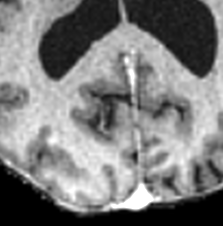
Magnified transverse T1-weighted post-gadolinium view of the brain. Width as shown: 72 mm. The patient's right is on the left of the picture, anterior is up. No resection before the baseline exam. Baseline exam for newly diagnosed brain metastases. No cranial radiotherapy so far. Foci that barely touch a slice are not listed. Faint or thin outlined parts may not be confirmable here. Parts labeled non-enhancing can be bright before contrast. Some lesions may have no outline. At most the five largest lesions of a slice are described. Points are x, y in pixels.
There is a metastasis in the right parieto-occipital region, measuring 6 × 3 mm. In the picture: (53, 139).